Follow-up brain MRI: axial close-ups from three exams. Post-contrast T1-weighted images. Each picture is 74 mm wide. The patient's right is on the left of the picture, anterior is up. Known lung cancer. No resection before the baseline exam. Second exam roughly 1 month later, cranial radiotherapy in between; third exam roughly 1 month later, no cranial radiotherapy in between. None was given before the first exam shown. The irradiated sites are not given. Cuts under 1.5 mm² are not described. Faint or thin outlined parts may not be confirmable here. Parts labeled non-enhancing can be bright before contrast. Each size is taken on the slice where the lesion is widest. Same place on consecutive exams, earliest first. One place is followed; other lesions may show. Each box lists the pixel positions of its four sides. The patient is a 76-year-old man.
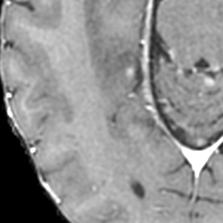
First exam: 2 mm, 0.009 mL, box left=127, top=69, right=133, bottom=75.
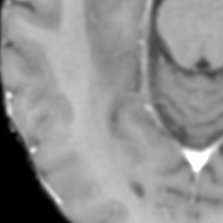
Second exam: no lesion outlined at this place.
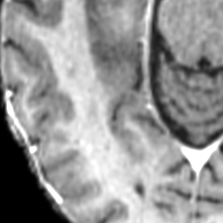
Third exam: no lesion outlined at this place.
The images follow a lesion in the right temporal lobe. On the second exam, it is not outlined any more (2 mm before). On the third exam, it still has no outline.